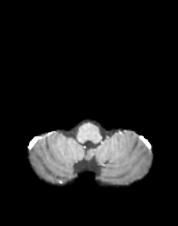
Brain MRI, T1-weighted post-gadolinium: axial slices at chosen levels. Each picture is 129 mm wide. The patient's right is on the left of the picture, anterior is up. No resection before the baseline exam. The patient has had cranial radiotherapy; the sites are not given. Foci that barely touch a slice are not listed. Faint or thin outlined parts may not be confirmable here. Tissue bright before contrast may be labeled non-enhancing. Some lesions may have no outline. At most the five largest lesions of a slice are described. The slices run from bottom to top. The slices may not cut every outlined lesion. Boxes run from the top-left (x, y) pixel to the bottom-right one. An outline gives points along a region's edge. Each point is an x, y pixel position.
Slice 1: No lesion marked on this slice.
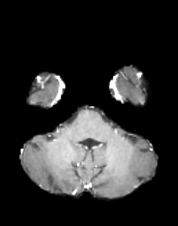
Slice 2: No metastasis recorded here.
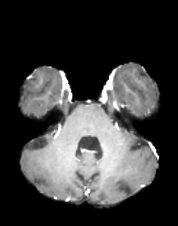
Slice 3: Faint lesion in the brainstem, 4 mm, box (83, 129) to (87, 134).
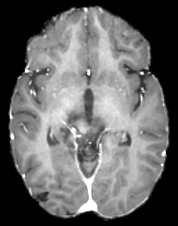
Slice 4: Surgical cavity in the right occipital lobe, 12 × 9 mm.
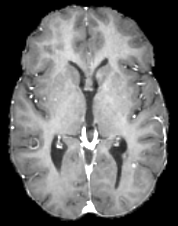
Slice 5: Metastasis in the left cerebral hemisphere, 3 mm; lesion in the left cerebral hemisphere, 5 mm.
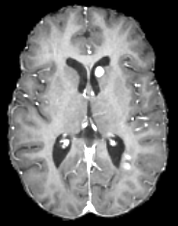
Slice 6: Metastasis in the left cerebral hemisphere, 10 × 8 mm; metastasis in the left cerebral hemisphere, 8 × 6 mm; metastasis in the left cerebral hemisphere, 7 × 5 mm.
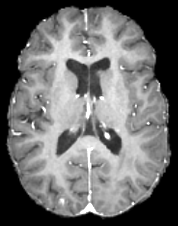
Slice 7: Lesion in the right parieto-occipital region, 8 × 6 mm; metastasis in the left cerebral hemisphere, 3 mm.
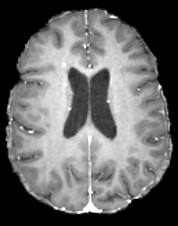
Slice 8: Poorly enhancing lesion in the right fronto-insular region, 5 × 4 mm, box (62, 62) to (67, 68).
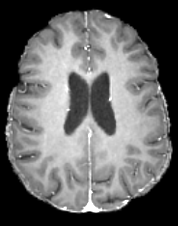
Slice 9: Faint lesion in the right fronto-insular region, 5 × 5 mm, box (62, 62) to (67, 68); faint lesion in the left parietal lobe, 2 mm, box (115, 154) to (116, 157).
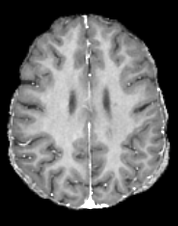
Slice 10: No lesion marked on this slice.
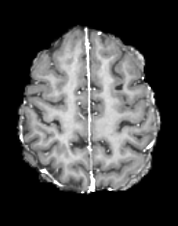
Slice 11: Surgical cavity in the left frontal lobe, 8 × 5 mm.
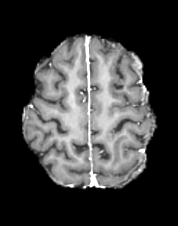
Slice 12: Faint lesion in the left frontoparietal region, 2 mm, box (109, 137) to (112, 139); surgical cavity in the left frontal lobe, 8 × 5 mm.
Outlined metastases on these slices: eight. The largest by volume lies in the left cerebral hemisphere and measures 10 × 8 mm. Surgical cavity in the right occipital lobe, 12 × 9 mm, with no outlined tumor touching it. Surgical cavity in the left frontal lobe, 8 × 5 mm, with no outlined tumor touching it.